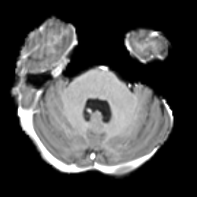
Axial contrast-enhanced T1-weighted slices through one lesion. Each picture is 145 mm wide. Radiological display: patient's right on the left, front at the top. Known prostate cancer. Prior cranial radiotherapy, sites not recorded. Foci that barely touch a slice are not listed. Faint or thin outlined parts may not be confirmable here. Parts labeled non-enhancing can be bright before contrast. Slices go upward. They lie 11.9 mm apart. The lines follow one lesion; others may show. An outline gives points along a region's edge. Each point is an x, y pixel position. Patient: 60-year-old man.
Slice 1: the lesion has no outline here.
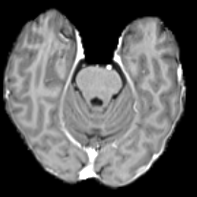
Slice 2: 86 mm long and up to 6 mm thick, outline 184,82 184,85 186,86 186,102 184,103 183,112 181,113 181,117 174,128 174,132 165,144 164,152 152,164 148,171 127,184 133,175 135,169 139,166 147,166 153,159 153,156 156,153 159,153 164,146 164,140 168,135 168,130 174,124 178,114 178,96.
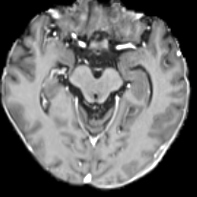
Slice 3: 114 mm long and up to 6 mm thick, (161, 150).
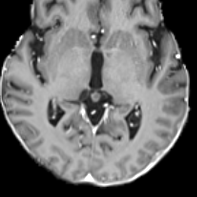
Slice 4: 104 mm long and up to 6 mm thick, outline 187,74 190,76 190,86 188,87 188,105 190,106 190,111 183,130 181,131 174,146 153,167 151,171 147,172 145,175 140,176 133,181 125,182 124,184 102,187 105,182 122,180 123,178 141,171 152,161 154,154 162,152 167,148 176,132 176,124 186,112.
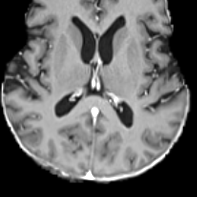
Slice 5: 93 mm long and up to 4 mm thick, outline 187,89 190,90 190,109 188,110 186,123 184,124 183,131 169,153 151,169 138,176 122,178 114,181 102,181 102,178 105,177 116,177 118,175 130,174 144,168 153,159 160,156 171,145 176,134 180,131 181,117 184,113 184,109 186,108.
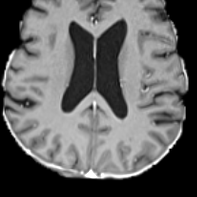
Slice 6: 80 mm long and up to 4 mm thick, outline 183,106 186,106 186,118 183,122 183,130 181,131 181,135 174,145 174,147 161,161 154,165 152,168 150,168 148,171 143,172 140,175 125,178 112,177 104,178 105,175 110,173 117,174 134,173 144,168 145,166 150,165 158,156 160,156 167,149 169,144 171,144 176,138 178,130 180,129 181,118 183,117.
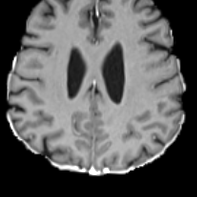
Slice 7: 70 mm long and up to 4 mm thick, outline 184,112 184,123 181,125 180,133 178,134 174,143 170,144 165,150 164,154 157,158 155,161 146,163 145,165 140,166 139,168 136,168 129,173 124,173 123,175 110,172 123,171 124,169 128,169 136,163 142,161 143,159 152,158 156,153 163,150 169,140 176,132 177,124.
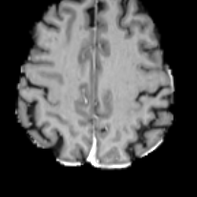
Slice 8: 54 mm from end to end in two parts, parts at outline 129,161 131,161 131,165 128,166 127,168 108,169 107,168 97,168 96,166 93,165 93,163 97,164 98,163 113,163 115,165 119,165 120,163 125,163 and outline 159,140 162,141 152,152 147,156 143,155.
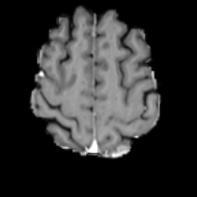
Slice 9: 16 mm long and up to 6 mm thick, outline 123,146 130,146 130,152 127,154 124,154 120,157 111,158 111,152 113,152 114,150 119,149 120,147.
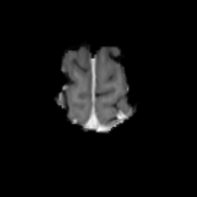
Slice 10: the lesion has no outline here.
- There is a thin, surface-based enhancing metastasis over the left cerebral hemisphere.
- It extends over 114 mm in the axial plane and 93 mm in height; volume 19 mL.